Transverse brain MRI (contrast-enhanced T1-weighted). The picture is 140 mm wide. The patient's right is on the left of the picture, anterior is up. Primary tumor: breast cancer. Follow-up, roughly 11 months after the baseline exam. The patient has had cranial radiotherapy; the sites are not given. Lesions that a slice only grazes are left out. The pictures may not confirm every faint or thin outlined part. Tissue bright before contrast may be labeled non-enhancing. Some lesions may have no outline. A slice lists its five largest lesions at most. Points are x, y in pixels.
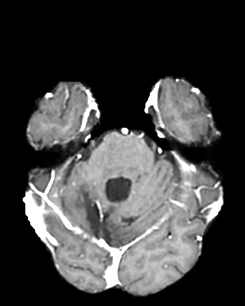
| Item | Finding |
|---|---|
| Cavity | in the right posterior fossa, 39 × 16 mm; (100, 229) |
| Lesion 1 | enhancement along the surgical cavity in the right cerebellar hemisphere, 7 × 3 mm in two parts; parts at (97, 201) and (103, 204) |